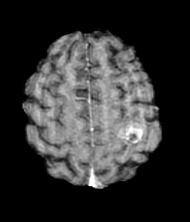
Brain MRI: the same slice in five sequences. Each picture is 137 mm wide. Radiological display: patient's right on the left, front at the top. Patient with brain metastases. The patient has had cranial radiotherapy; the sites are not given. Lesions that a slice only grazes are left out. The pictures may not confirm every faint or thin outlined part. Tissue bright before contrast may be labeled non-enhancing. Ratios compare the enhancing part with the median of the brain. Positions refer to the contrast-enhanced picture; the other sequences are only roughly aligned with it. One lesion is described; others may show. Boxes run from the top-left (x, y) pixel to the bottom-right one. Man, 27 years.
Contrast-enhanced T1-weighted image.
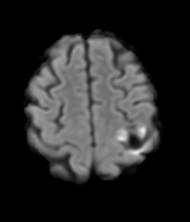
Diffusion-weighted image.
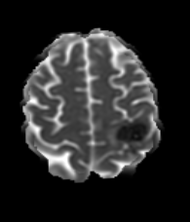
ADC map.
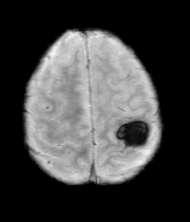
Susceptibility-weighted image.
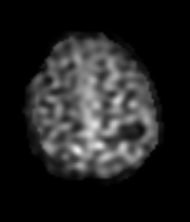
ASL perfusion image.
{"lesion": "metastatic lesion in the left frontoparietal region, 23 × 16 mm, with a part labeled non-enhancing; box (116, 122) to (146, 145)"}